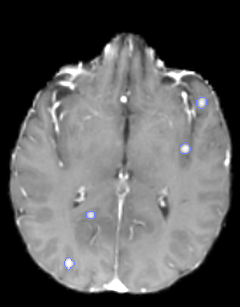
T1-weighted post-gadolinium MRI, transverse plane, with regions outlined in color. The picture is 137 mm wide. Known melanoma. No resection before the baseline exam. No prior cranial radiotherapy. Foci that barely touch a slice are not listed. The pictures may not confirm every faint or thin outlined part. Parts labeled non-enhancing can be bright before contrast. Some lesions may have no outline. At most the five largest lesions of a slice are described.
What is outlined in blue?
A metastasis, 7 × 5 mm, lies in the right parieto-occipital region. An enhancing metastasis in the right parietal lobe measures 5 × 5 mm. An enhancing metastasis, 6 × 6 mm, lies in the left subinsular region. In the left temporo-insular region there is an enhancing nodule, 6 × 6 mm.